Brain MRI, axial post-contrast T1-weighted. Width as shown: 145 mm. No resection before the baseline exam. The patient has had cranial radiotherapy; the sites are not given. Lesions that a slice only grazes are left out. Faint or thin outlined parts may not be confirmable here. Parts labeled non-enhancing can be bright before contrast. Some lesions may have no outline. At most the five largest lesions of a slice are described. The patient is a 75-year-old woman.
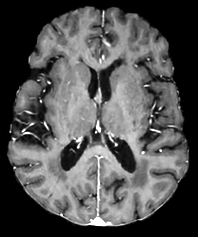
A metastasis, 8 × 4 mm, lies in the paramedian frontal region.